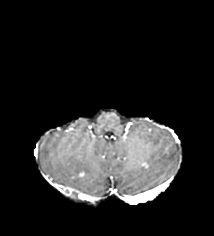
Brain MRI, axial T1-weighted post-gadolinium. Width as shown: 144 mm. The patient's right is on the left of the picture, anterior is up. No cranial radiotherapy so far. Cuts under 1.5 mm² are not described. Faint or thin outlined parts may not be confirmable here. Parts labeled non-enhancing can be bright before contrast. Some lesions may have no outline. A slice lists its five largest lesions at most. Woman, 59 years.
Three metastases lie at this level. A metastasis, 2 mm, lies in the right cerebellar hemisphere. There is an enhancing nodule in the right cerebellar hemisphere, measuring 6 × 5 mm. A metastasis in the left cerebellar hemisphere measures 6 × 4 mm.